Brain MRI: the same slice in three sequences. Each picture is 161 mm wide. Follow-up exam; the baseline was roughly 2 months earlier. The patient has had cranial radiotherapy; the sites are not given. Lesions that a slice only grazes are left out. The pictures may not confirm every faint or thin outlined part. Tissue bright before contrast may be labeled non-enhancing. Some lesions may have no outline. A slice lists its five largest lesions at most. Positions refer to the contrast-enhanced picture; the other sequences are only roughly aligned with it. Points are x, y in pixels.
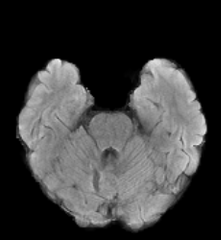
FLAIR image.
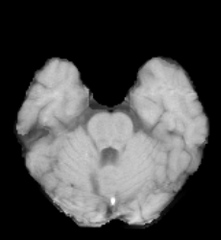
Pre-contrast T1-weighted image.
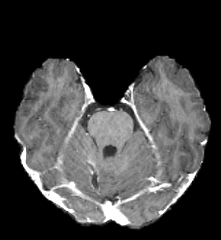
Contrast-enhanced T1-weighted image.
A resection cavity of 28 × 10 mm lies in the right posterior fossa. Position: (94, 175).